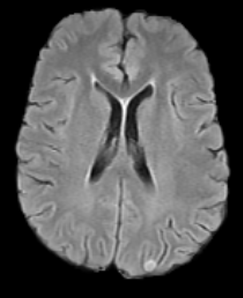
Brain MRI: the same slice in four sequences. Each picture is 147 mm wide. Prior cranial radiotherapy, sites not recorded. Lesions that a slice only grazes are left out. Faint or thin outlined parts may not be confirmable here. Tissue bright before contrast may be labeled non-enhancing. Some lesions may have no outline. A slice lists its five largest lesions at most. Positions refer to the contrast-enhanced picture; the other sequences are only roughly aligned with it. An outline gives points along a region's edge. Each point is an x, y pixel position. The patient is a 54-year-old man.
FLAIR image.
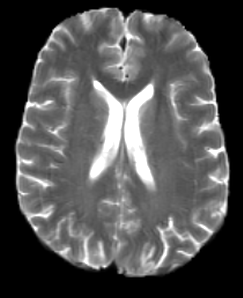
T2-weighted image.
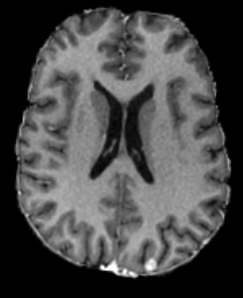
Post-contrast T1-weighted image.
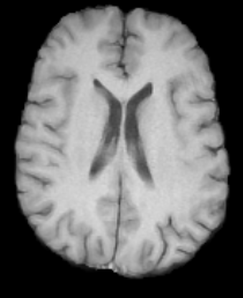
Unenhanced T1-weighted image.
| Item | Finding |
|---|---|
| Lesion 1 | metastasis in the left parieto-occipital region, 9 × 8 mm; outline (150, 258) (154, 258) (156, 260) (156, 269) (154, 271) (148, 272) (144, 270) (144, 263) |